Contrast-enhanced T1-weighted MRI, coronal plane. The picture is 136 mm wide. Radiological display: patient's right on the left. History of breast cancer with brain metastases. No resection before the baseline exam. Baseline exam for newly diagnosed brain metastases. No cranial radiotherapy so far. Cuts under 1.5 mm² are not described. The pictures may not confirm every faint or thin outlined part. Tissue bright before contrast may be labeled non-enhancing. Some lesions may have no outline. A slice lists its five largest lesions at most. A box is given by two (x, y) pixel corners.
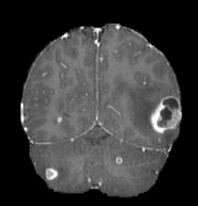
An enhancing metastasis, 10 × 10 mm, lies in the right cerebellar hemisphere. Location in the picture: box (45, 168)-(59, 181). In the right temporo-occipital region there is an enhancing metastasis, 5 × 5 mm. In the picture: box (57, 117)-(63, 124). An enhancing nodule in the paramedian parietal region measures 4 mm. In the picture: box (100, 56)-(104, 61). There is an enhancing lesion in the left cerebellar hemisphere, measuring 7 × 6 mm. Location in the picture: box (115, 155)-(123, 165). In the left temporoparietal region there is a centrally non-enhancing metastasis, 29 × 20 mm. It is ring-enhancing. Position: box (150, 96)-(182, 134).